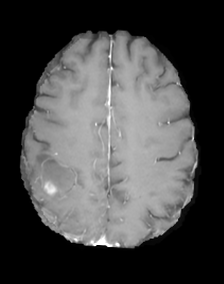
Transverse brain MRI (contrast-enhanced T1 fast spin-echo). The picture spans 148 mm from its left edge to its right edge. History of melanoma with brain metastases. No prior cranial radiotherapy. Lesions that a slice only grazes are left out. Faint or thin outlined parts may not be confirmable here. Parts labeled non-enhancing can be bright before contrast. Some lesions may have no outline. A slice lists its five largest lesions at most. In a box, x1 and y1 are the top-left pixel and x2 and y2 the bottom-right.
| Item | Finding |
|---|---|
| Lesion 1 | ring-enhancing lesion in the right frontoparietal region, 26 × 23 mm, rim-enhancing; box x1=41 y1=158 x2=76 y2=195 |